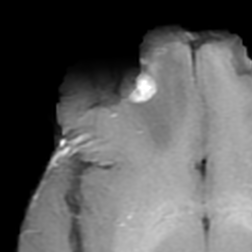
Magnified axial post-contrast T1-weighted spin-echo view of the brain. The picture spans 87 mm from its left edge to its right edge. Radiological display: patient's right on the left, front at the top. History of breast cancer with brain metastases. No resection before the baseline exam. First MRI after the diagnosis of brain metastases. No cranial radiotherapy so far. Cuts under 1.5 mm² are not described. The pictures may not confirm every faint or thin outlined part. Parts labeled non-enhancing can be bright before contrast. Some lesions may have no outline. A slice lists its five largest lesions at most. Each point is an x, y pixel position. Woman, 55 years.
- In the right frontal lobe there is an enhancing lesion, 13 × 12 mm. Location in the picture: (139, 88).